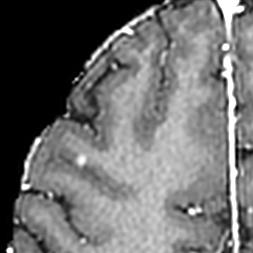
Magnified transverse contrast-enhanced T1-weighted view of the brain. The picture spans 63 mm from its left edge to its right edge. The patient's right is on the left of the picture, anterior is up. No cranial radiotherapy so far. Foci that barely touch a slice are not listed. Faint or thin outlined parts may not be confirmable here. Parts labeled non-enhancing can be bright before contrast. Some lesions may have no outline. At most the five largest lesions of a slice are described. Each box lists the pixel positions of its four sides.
{"lesion 1": "enhancing metastasis in the right frontal lobe, 4 mm; box left=75, top=153, right=86, bottom=168"}